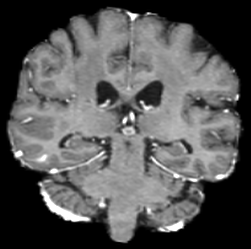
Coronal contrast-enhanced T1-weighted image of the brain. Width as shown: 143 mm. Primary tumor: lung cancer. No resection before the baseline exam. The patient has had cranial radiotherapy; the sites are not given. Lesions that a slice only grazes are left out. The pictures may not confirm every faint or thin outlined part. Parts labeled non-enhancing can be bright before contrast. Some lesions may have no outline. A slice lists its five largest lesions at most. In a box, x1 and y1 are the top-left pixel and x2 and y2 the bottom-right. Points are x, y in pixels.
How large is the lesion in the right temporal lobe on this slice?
About 4 mm.
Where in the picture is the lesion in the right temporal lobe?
Box x1=37 y1=157 x2=42 y2=162.